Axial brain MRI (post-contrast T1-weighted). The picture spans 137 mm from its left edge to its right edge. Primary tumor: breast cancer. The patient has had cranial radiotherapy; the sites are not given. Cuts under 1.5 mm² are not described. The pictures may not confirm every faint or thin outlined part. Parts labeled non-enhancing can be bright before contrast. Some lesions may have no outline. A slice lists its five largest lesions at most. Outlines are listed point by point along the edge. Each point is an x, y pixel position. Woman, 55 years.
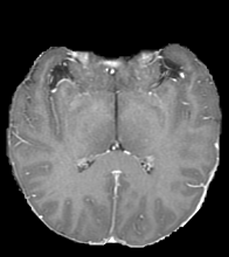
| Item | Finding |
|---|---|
| Lesions on this slice | 3 |
| Lesion 1 | plaque-like enhancing deposit over the right cerebral hemisphere, 70 mm from end to end in two parts, faint; parts at (14, 173) and outline 90,243 100,243 100,246 96,246 95,245 94,245 93,246 90,245 |
| Lesion 2 | thin, surface-based enhancing metastasis over the paramedian frontal region, 13 × 6 mm; outline 104,59 117,59 122,65 115,68 105,66 100,63 |
| Lesion 3 | sheet-like enhancing lesion over the left cerebral hemisphere, 85 mm from end to end in four parts; largest parts at outline 169,233 171,233 170,236 166,236 164,239 150,246 147,246 144,248 131,248 130,246 132,245 143,245 145,243 149,243 152,241 155,241 161,236 163,235 167,235 and outline 217,155 219,155 219,164 214,173 214,177 208,186 208,190 203,204 196,214 183,227 180,227 177,231 174,231 176,229 177,226 184,219 195,210 195,208 200,200 201,194 203,191 203,187 207,181 208,173 212,170 214,165 216,164 216,156 and outline 217,141 219,141 219,146 216,146 |